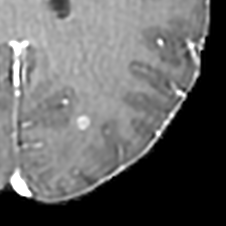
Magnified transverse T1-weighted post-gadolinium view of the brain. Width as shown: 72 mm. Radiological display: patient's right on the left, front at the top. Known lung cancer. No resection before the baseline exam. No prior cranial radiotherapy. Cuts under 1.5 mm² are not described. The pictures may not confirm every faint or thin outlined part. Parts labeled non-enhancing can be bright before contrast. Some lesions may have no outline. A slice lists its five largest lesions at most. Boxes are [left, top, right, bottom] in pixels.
Findings: There is a metastasis in the left parieto-occipital region, measuring 6 × 5 mm. Position: box [77, 114, 90, 130].
Impression: Enhancing metastasis in the left parieto-occipital region.